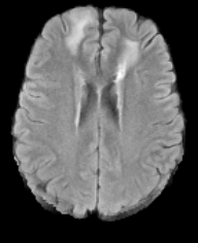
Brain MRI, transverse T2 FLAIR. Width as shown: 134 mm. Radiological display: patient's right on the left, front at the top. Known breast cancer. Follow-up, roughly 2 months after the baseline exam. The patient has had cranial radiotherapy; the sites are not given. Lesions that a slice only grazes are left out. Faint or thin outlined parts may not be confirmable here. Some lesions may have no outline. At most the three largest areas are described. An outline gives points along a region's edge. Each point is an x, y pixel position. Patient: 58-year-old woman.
- Bright signal of 32 × 13 mm, edema or treatment change, borders a 14 × 12 mm lesion in the right frontal lobe. Extent of the bright signal: outline 84,10 91,12 92,22 85,30 85,35 77,47 76,55 73,55 67,48 66,38 72,33 72,26 79,27 85,25 89,20 87,14.
- An area of bright signal 22 × 13 mm across, edema or treatment change, touches no outlined lesion on this slice. Extent of the bright signal: outline 127,40 136,41 138,43 138,59 130,65 127,70 121,70 120,62 127,49 125,43.